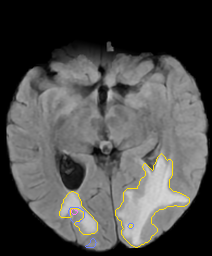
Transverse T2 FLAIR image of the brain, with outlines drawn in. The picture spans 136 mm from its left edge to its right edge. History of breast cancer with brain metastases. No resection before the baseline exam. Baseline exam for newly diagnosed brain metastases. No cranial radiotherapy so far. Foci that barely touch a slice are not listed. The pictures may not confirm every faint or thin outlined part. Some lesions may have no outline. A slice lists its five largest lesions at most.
Blue: tumor; magenta: non-enhancing core; yellow: edema.
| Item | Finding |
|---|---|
| Lesions on this slice | 3 |
| Lesion 1 | lesion in the right parieto-occipital region, 11 × 10 mm, edema 30 × 17 mm |
| Lesion 2 | lesion in the right occipital lobe, 7 × 5 mm |
| Lesion 3 | lesion in the left occipital lobe, 4 mm, edema 62 × 44 mm |